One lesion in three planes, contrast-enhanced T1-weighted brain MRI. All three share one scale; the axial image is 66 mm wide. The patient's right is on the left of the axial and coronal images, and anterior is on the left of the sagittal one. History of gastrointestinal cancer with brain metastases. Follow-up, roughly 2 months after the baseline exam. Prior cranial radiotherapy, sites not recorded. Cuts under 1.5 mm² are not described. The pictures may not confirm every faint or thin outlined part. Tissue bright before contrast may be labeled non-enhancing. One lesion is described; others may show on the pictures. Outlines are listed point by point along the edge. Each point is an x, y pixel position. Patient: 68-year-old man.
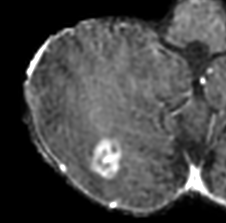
Axial: 13 × 11 mm, outline 101,138 116,138 124,151 121,172 113,179 101,179 88,169 88,155.
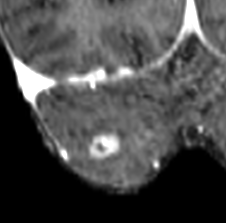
Coronal: 12 × 8 mm, outline 99,133 119,134 122,148 114,157 89,160 88,143.
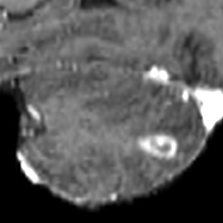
Sagittal: 13 × 9 mm, outline 147,133 173,133 179,141 177,156 173,160 148,157 138,149 138,137.
Findings: There is an enhancing lesion in the right cerebellar hemisphere. It measures 13 × 11 mm in the axial plane and 8 mm in total height, with a volume of 0.54 mL.